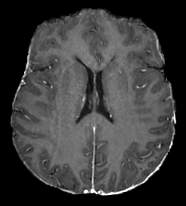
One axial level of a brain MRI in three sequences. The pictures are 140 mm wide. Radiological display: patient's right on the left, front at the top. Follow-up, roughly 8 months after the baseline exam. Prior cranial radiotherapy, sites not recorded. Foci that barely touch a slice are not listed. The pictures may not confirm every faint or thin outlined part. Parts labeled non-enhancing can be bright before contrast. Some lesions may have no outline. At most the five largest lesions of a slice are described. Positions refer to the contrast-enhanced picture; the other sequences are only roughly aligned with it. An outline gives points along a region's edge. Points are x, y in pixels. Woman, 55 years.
T1-weighted post-gadolinium image.
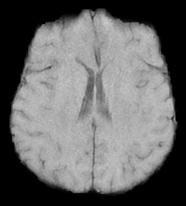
Unenhanced T1-weighted image.
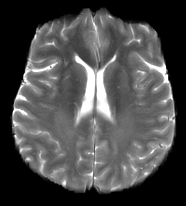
T2-weighted image.
- Three lesions are outlined on this slice.
- There is a thin, surface-based enhancing metastasis over the right frontotemporal region, measuring 56 mm from end to end in three parts. Location in the picture: parts at outline 19,85 21,85 21,89 19,91 19,94 17,97 17,100 14,104 14,108 12,110 12,103 14,101 14,97 15,96 15,94 17,92 17,89 19,87 and outline 23,78 23,82 21,83 21,80 and outline 32,38 34,41 32,43 32,52 30,53 30,64 27,69 25,77 23,77 27,63 27,55 29,50 29,46.
- There is a plaque-like enhancing deposit over the right parieto-occipital region, measuring 44 mm from end to end in two parts. In the picture: parts at (27, 166) and outline 56,186 59,186 62,188 66,188 71,191 75,191 75,194 72,193 68,193 65,191 62,191.
- A thin, surface-based enhancing metastasis over the left cerebral hemisphere measures 98 mm from end to end in five parts. Location in the picture: largest parts at (133, 186) and outline 173,97 175,101 175,105 174,106 172,106 172,104 171,103 171,98 and outline 173,109 175,111 175,125 174,126 175,134 173,135 173,125 172,124 173,121 172,118 173,117.